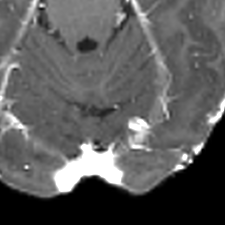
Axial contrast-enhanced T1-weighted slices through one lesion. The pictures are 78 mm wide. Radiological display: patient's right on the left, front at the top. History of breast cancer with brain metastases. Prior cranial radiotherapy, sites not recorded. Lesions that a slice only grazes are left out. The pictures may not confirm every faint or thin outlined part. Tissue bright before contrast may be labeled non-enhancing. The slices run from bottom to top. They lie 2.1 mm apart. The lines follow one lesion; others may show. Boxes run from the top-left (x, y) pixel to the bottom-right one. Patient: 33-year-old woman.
Slice 1: the lesion has no outline here.
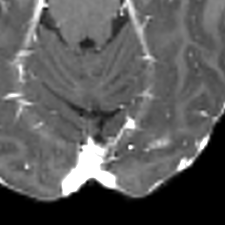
Slice 2: 8 × 5 mm, box (149, 137) to (169, 149).
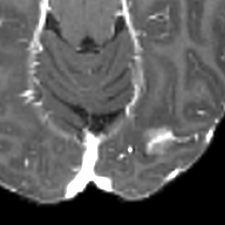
Slice 3: 13 × 11 mm, box (143, 124) to (175, 155).
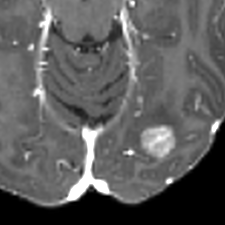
Slice 4: 13 × 12 mm, box (141, 124) to (175, 157).
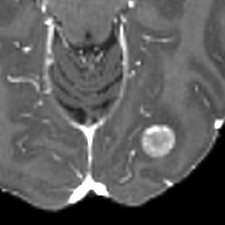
Slice 5: 13 × 12 mm, box (141, 124) to (175, 157).
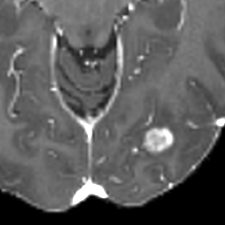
Slice 6: 12 × 10 mm, box (143, 125) to (175, 155).
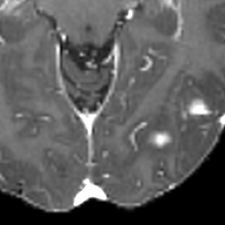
Slice 7: 6 × 4 mm, box (151, 135) to (169, 145).
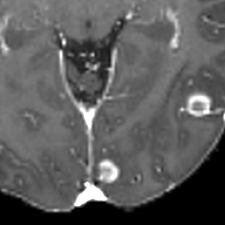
Slice 8: the lesion has no outline here.
There is a metastatic lesion near the tentorium on the left. It measures 13 × 12 mm in the axial plane and 13 mm in total height, with a volume of 0.89 mL.